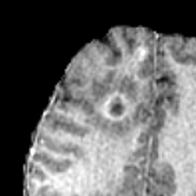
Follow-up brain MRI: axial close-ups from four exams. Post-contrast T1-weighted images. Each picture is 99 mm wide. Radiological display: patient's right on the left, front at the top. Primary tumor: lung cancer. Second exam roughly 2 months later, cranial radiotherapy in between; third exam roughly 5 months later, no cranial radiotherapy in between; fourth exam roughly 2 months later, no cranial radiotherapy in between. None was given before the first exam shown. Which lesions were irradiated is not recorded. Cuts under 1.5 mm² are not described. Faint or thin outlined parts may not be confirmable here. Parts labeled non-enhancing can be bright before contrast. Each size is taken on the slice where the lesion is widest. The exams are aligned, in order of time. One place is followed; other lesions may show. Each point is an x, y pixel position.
First exam: 8 × 7 mm, 0.22 mL, (141, 52).
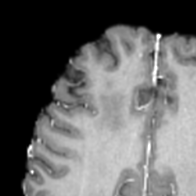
Second exam: no lesion outlined at this place.
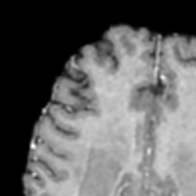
Third exam: no lesion outlined at this place.
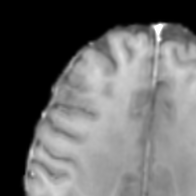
Fourth exam: no lesion outlined at this place.
{"lesion": "lesion in the right frontal lobe", "second exam": "is no longer outlined (previously 8 mm)", "third exam": "still has no outline", "fourth exam": "still has no outline"}